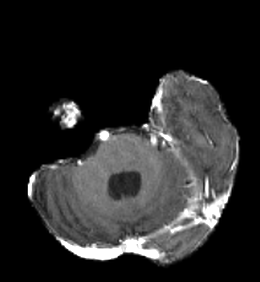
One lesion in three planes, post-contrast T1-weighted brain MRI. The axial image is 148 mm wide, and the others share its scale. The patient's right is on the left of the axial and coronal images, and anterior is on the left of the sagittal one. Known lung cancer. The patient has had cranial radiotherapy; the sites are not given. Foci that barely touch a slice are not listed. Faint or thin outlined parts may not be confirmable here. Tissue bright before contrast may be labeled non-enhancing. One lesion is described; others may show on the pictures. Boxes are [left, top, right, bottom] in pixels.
Axial: 6 × 4 mm, box [151, 135, 158, 146].
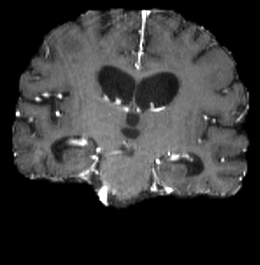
Coronal: 4 mm, box [151, 187, 158, 191].
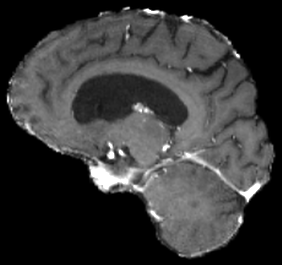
Sagittal: 6 × 2 mm, box [136, 187, 146, 191].
Findings: There is a metastasis in the left posterior fossa. Overall size: 6 × 4 mm axially, 2 mm craniocaudally; volume 0.04 mL.